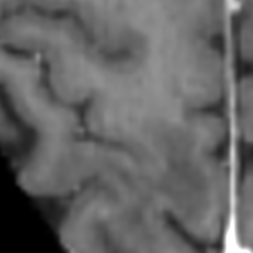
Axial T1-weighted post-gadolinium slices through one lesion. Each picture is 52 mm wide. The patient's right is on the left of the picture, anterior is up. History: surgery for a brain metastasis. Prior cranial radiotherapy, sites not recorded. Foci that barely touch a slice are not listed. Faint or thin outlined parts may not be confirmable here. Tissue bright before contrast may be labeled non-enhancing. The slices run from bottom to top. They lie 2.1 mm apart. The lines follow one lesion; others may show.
Slice 1: the lesion has no outline here.
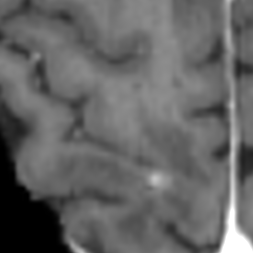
Slice 2: 6 × 6 mm.
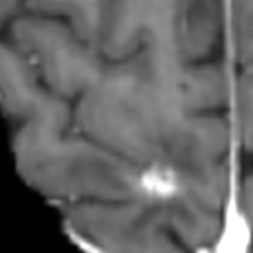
Slice 3: 11 × 8 mm.
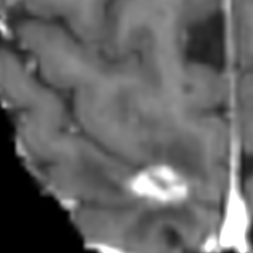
Slice 4: 14 mm from end to end in two parts.
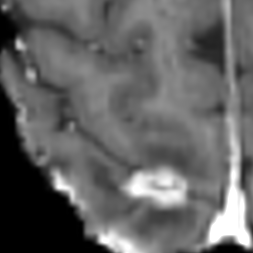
Slice 5: 14 mm from end to end in two parts.
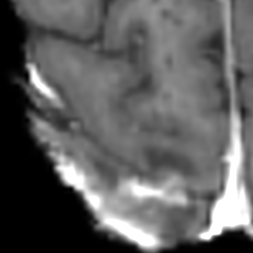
Slice 6: 15 mm from end to end in two parts.
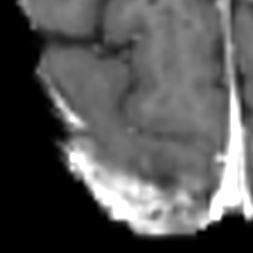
Slice 7: 16 mm long and up to 5 mm thick.
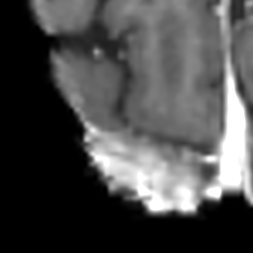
Slice 8: 10 × 6 mm.
Findings: The images show enhancement along the surgical cavity over the right frontoparietal region. It extends over 16 mm in the axial plane and 14 mm in height; volume 0.73 mL.